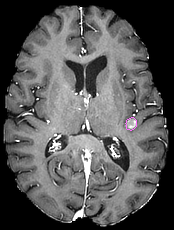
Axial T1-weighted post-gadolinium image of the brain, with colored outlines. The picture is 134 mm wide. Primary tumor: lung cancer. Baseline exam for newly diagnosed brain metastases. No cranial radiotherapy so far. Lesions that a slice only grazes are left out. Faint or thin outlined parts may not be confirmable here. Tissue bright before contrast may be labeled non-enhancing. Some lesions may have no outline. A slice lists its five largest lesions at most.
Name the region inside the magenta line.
In the left cerebral hemisphere there is an enhancing lesion, 10 × 8 mm.